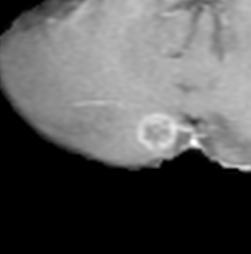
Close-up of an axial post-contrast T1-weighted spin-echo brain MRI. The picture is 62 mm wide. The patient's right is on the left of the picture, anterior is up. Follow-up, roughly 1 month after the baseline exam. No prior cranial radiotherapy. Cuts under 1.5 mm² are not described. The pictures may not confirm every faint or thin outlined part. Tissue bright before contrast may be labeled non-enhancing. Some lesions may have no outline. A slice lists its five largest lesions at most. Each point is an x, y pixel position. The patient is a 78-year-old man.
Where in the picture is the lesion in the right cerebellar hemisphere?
(159, 131).
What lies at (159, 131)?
An enhancing nodule in the right cerebellar hemisphere measures 11 × 10 mm.